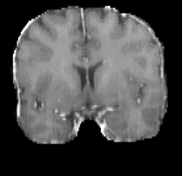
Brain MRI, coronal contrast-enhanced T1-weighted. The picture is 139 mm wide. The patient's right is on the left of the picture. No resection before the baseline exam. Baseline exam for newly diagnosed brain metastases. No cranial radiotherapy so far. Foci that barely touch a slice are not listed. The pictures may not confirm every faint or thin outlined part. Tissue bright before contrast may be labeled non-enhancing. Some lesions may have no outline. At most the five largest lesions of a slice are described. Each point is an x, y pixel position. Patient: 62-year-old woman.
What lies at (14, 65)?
A plaque-like enhancing deposit, 85 mm from end to end in two parts, lies over the right cerebral hemisphere.